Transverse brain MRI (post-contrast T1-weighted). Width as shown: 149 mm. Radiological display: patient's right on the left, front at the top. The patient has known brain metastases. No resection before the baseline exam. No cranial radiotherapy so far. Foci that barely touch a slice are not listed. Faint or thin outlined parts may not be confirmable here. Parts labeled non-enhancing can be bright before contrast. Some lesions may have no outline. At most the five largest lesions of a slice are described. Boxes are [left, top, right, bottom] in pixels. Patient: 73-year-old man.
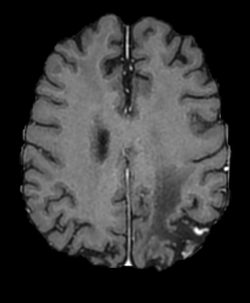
- An enhancing metastasis, 9 × 5 mm, lies in the left parietal lobe. In the picture: box [193, 227, 208, 235].